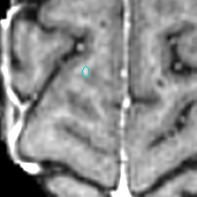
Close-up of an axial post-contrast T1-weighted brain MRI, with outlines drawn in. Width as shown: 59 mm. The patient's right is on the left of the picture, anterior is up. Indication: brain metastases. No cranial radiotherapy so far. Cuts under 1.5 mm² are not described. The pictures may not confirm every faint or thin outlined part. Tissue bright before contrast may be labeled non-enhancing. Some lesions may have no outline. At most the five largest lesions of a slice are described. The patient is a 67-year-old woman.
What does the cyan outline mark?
There is an enhancing metastasis in the right frontal lobe, measuring 3 mm.